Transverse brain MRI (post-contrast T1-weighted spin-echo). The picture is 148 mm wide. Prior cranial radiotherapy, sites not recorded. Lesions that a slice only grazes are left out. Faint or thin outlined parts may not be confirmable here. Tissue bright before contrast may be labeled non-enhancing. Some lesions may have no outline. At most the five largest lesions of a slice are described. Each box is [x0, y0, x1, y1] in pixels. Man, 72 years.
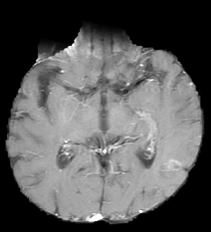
- A poorly enhancing lesion in the left temporoparietal region measures 9 × 7 mm. In the picture: box [168, 158, 181, 169].